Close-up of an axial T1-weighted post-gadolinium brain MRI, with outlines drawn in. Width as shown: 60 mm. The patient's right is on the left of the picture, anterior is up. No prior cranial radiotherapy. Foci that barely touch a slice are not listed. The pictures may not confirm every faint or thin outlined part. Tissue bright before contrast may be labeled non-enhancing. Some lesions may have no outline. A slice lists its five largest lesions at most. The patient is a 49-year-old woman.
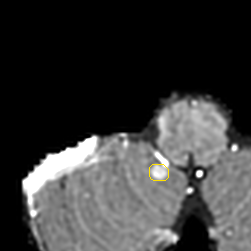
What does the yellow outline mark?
A metastasis in the right medial cerebellum measures 5 × 4 mm.